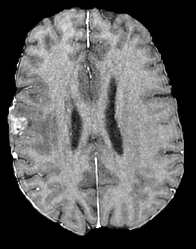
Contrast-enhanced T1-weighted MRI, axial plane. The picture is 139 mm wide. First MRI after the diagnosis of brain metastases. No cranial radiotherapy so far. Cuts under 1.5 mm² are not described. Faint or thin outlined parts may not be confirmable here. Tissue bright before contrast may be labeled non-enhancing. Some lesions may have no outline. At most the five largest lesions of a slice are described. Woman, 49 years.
Postoperative cavity in the right frontoparietal region, 21 × 16 mm. Enhancing tissue at the cavity margin in the right frontoparietal region measures 12 mm long and up to 4 mm thick.